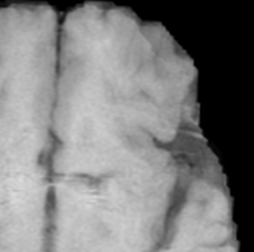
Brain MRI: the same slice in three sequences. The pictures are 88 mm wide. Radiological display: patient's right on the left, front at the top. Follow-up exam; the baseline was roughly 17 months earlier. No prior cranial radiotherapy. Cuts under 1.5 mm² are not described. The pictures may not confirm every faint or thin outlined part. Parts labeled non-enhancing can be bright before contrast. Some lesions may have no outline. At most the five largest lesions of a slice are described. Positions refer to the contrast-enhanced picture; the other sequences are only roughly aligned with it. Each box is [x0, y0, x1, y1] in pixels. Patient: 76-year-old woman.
Unenhanced T1-weighted image.
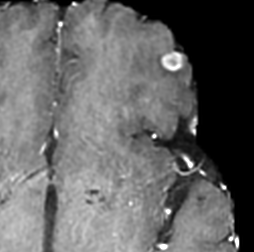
T1-weighted post-gadolinium image.
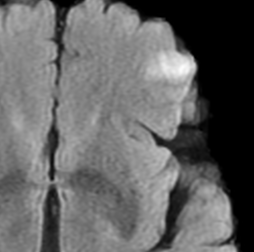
FLAIR image.
An enhancing metastasis in the left frontal lobe measures 9 × 8 mm. It is partly non-enhancing. Bright T2/FLAIR signal (edema) of 18 × 12 mm surrounds it. Location in the picture: box [161, 52, 184, 73].